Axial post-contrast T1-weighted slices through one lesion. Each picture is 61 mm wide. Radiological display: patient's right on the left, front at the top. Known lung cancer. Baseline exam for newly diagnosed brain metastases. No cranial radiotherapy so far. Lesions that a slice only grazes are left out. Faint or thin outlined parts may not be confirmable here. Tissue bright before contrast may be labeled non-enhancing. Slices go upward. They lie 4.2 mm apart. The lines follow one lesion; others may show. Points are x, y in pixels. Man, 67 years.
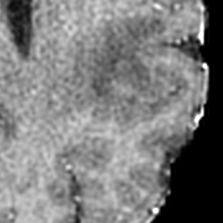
Slice 1: the lesion has no outline here.
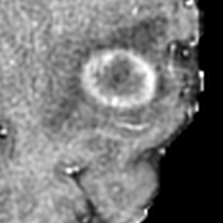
Slice 2: 22 × 18 mm, with a non-enhancing core, (120, 78).
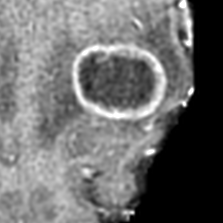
Slice 3: 27 × 23 mm, with a non-enhancing core, (116, 82).
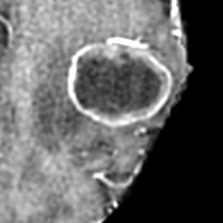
Slice 4: 30 × 26 mm, with a non-enhancing core, (118, 81).
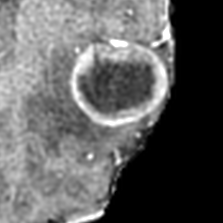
Slice 5: 28 × 25 mm, with a non-enhancing core, (118, 83).
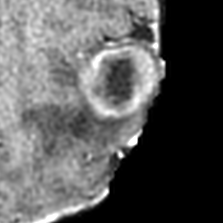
Slice 6: 22 × 20 mm, with a non-enhancing core, (117, 82).
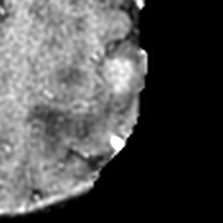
Slice 7: 12 × 9 mm, (119, 72).
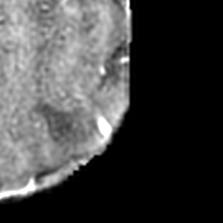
Slice 8: the lesion has no outline here.
Findings: The images show a ring-enhancing lesion in the left frontoparietal region. Overall size: 30 × 26 mm axially, 27 mm craniocaudally; volume 9.3 mL. About 48% of the lesion does not enhance.